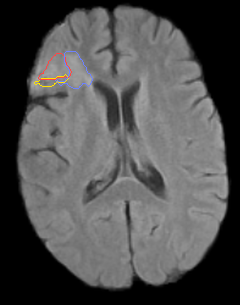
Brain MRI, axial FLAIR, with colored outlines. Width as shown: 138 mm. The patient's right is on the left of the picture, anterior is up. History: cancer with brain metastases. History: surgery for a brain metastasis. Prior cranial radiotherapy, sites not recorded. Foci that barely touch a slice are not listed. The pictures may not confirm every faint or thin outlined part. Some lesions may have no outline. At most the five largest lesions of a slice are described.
Yellow: tumor; red: surgical cavity; blue: FLAIR-bright signal (edema or treatment change).
- A resection cavity of 19 × 15 mm lies in the right frontal lobe. T2/FLAIR-bright signal of 23 × 19 mm, edema or treatment change, borders it.
- Outlined tumor tissue, 19 mm long and up to 5 mm thick, lies in the right frontal lobe. It lies within the bright signal around the cavity.